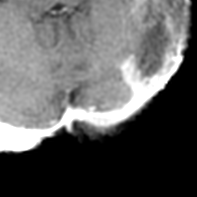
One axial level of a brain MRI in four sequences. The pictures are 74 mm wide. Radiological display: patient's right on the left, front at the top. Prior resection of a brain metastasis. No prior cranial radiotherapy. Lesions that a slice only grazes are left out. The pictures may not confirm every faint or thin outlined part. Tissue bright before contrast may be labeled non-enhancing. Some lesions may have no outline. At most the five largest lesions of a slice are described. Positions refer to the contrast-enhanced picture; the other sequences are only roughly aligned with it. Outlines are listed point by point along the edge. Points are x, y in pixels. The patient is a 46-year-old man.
T1-weighted post-gadolinium image.
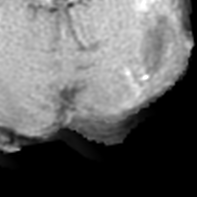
Pre-contrast T1-weighted image.
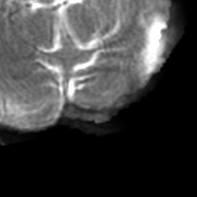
T2-weighted image.
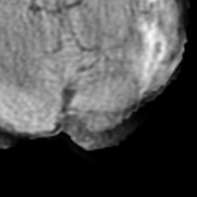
FLAIR image.
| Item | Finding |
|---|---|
| Cavity | in the left cerebellar hemisphere, 30 × 18 mm, edema 7 × 2 mm; parts at outline 128,66 142,87 139,96 133,92 130,81 122,71 and outline 136,0 162,0 162,9 175,27 168,35 170,48 160,72 146,78 137,69 145,27 130,12 130,4 |
| Lesion 1 | enhancing tissue at the cavity margin in the left cerebellar hemisphere, 16 mm long and up to 4 mm thick; outline 130,54 136,56 136,67 142,72 141,85 128,67 124,73 130,80 132,89 137,96 130,92 130,89 119,72 119,65 |